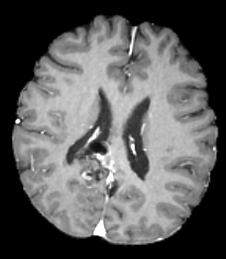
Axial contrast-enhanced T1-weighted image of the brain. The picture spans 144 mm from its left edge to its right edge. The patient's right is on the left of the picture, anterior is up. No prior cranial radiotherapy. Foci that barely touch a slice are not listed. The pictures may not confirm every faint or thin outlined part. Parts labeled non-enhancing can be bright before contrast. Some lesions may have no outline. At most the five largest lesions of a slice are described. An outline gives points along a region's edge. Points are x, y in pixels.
- Postoperative cavity in the right cerebral hemisphere, 15 × 8 mm. Position: parts at outline 95,143 100,143 106,147 108,149 107,153 104,155 99,154 86,155 85,154 86,147 91,146 92,144 and outline 91,169 102,170 99,175 99,180 95,180 93,177 88,176.
- In the right cerebral hemisphere there is enhancement along the surgical cavity, 24 × 19 mm in two parts. It is faint on this slice. Position: parts at outline 95,154 104,155 107,158 108,164 108,165 110,163 113,165 111,165 110,168 106,168 104,170 93,169 88,174 88,175 90,177 94,177 97,182 95,184 90,182 83,184 80,179 83,171 81,168 82,165 81,159 84,157 83,158 84,159 86,155 89,155 90,157 93,157 and outline 99,173 103,173 102,179 99,179.